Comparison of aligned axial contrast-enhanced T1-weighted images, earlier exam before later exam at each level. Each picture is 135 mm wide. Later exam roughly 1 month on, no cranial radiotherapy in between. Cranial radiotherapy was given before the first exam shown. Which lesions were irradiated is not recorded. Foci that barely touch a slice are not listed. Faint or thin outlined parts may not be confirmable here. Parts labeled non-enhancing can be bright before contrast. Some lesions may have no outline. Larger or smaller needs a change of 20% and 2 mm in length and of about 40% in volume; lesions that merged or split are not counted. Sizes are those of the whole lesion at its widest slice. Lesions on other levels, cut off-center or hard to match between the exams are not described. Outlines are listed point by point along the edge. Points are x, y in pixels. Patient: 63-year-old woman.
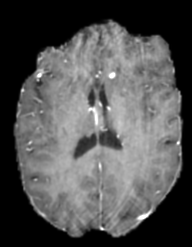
Level 1, earlier: lesion in the left cerebral hemisphere, 7 mm, outline 110,73 117,73 117,76 111,80 111,79 108,77.
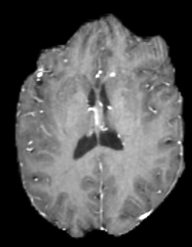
Level 1, later: the lesion in the left cerebral hemisphere measures 6 mm, previously 7 mm (volume 0.10 to 0.06 mL), outline 111,72 115,72 116,75 114,78 112,77 109,78 109,74.
- Lesions described: one.